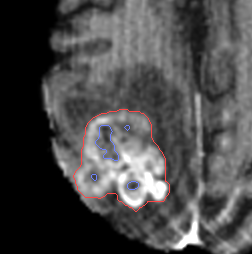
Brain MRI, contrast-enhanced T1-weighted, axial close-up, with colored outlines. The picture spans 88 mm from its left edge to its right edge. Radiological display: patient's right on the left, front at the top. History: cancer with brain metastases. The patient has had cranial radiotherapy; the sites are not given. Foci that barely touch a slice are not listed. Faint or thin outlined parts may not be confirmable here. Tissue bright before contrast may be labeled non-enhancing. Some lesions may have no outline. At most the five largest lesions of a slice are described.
Red: tumor; blue: non-enhancing core.
- In the right frontoparietal region there is a ring-enhancing lesion, 38 × 35 mm. It is partly non-enhancing.